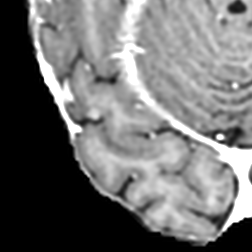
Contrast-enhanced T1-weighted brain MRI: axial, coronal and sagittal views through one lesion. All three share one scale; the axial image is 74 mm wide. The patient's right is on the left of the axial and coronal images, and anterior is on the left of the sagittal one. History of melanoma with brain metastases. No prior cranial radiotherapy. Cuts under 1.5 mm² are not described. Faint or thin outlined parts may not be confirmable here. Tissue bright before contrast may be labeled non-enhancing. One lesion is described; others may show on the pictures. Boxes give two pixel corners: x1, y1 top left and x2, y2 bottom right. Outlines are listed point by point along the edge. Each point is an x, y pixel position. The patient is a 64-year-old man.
Axial: 5 × 4 mm, outline 89,107 99,109 102,117 97,120 85,118.
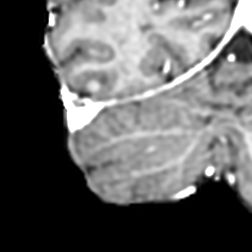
Coronal: 5 × 4 mm, faint, outline 90,79 103,85 96,95 85,89 85,83.
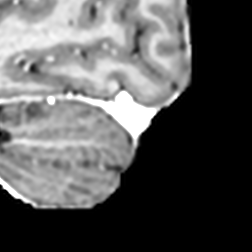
Sagittal: 5 mm, faint, box x1=107 y1=80 x2=120 y2=94.
- The images show an enhancing metastasis near the tentorium on the right.
- Overall size: 5 × 4 mm axially, 4 mm craniocaudally; volume 0.04 mL.